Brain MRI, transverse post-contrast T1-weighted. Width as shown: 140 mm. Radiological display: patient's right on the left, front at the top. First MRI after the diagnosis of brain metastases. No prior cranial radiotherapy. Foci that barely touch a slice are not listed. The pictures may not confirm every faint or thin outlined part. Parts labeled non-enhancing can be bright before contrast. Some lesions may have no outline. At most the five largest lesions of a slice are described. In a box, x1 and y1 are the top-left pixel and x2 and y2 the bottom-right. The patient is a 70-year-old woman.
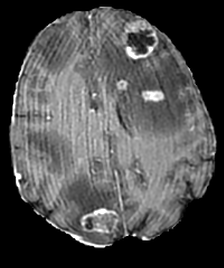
Five lesions are outlined on this slice. In the right frontoparietal region there is a lesion, 5 × 4 mm. Its enhancement is faint at this level. Position: box x1=77 y1=158 x2=84 y2=165. A metastasis, 26 × 18 mm, lies in the right parieto-occipital region. Its center does not enhance. Location in the picture: box x1=80 y1=207 x2=120 y2=234. There is an enhancing nodule in the left cerebral hemisphere, measuring 8 × 8 mm. In the picture: box x1=116 y1=80 x2=128 y2=92. There is a centrally non-enhancing metastasis in the left frontal lobe, measuring 26 × 25 mm. It enhances as a rim around a non-enhancing center. Position: box x1=119 y1=20 x2=159 y2=60. In the left frontal lobe there is a metastasis, 15 × 9 mm. Location in the picture: box x1=142 y1=89 x2=165 y2=103.